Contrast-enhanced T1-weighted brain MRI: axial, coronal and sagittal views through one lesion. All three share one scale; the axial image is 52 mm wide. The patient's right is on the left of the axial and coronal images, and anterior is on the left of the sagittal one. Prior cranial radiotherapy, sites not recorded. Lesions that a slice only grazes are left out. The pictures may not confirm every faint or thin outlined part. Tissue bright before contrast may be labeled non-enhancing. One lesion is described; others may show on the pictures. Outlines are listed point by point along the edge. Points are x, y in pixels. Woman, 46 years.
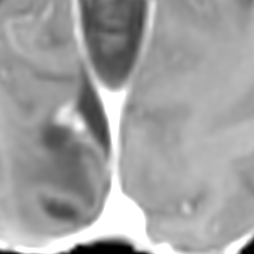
Axial: 8 × 5 mm, outline 62,104 77,106 86,122 84,137 56,121.
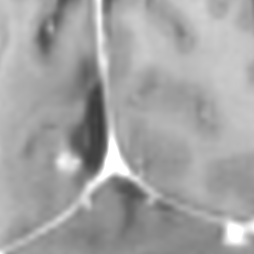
Coronal: 5 × 4 mm, outline 64,151 77,157 80,166 76,173 65,173 58,167 57,157.
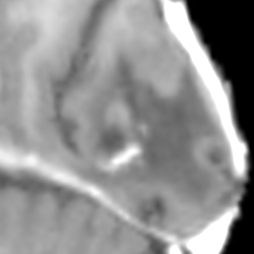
Sagittal: 8 × 4 mm, outline 124,149 137,149 140,155 106,173 105,158.
Findings: The images show enhancing tissue at the cavity margin in the right occipital lobe. It extends over 8 mm in the axial plane and 6 mm in height; volume 0.08 mL.